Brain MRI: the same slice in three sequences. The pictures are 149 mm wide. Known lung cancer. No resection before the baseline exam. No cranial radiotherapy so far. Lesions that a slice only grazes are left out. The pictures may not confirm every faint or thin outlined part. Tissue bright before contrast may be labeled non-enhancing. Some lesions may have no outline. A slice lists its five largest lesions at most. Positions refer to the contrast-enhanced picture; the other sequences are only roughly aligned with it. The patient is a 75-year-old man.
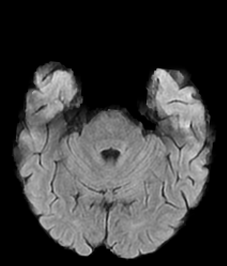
FLAIR image.
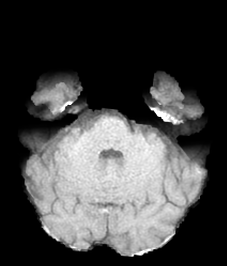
Unenhanced T1-weighted image.
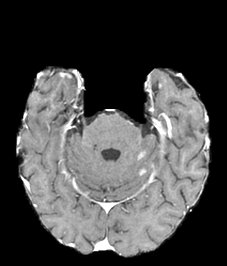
T1-weighted post-gadolinium image.
- Four lesions are outlined on this slice.
- In the right temporal lobe there is an enhancing metastasis, 8 × 3 mm in two parts.
- There is an enhancing lesion in the left cerebellar hemisphere, measuring 8 × 4 mm.
- An enhancing nodule, 6 × 4 mm, lies in the left cerebellar hemisphere. No surrounding edema is seen on this slice.
- There is an enhancing metastasis in the left temporal lobe, measuring 3 mm.